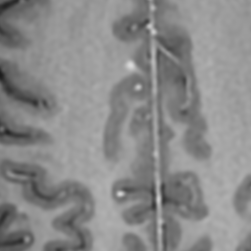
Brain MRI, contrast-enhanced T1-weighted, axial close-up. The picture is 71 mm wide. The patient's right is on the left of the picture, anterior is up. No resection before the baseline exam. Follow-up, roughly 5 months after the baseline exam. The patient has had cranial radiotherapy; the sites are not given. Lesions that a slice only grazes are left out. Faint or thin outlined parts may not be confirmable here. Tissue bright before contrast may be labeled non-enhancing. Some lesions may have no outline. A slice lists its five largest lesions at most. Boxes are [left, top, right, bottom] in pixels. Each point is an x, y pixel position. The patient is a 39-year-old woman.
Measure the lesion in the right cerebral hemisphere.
About 4 mm.
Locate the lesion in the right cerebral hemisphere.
Box [125, 58, 137, 71].